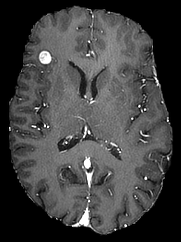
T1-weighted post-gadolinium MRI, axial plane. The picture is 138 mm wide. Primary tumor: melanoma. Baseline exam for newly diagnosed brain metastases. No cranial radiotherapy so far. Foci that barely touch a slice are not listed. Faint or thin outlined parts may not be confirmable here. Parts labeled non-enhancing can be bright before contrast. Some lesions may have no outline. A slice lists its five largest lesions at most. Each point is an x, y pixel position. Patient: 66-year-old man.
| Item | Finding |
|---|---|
| Lesion 1 | metastasis in the right frontal lobe, 12 × 11 mm; (45, 57) |